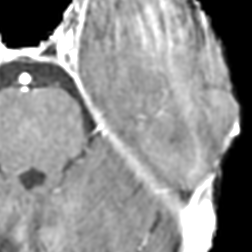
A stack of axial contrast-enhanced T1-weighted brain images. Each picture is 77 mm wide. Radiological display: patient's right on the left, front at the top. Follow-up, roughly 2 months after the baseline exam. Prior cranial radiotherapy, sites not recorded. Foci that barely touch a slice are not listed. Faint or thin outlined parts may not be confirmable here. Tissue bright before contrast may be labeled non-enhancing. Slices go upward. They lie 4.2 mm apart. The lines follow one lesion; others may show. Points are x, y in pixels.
Slice 1: the lesion has no outline here.
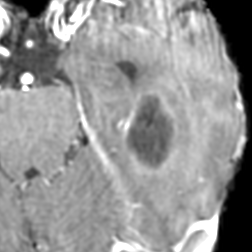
Slice 2: 27 × 19 mm, with a non-enhancing core, (149, 132).
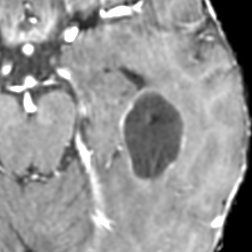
Slice 3: 31 × 23 mm, with a non-enhancing core, (152, 131).
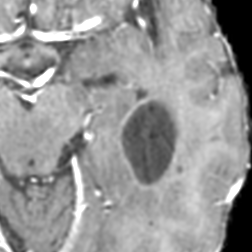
Slice 4: 30 × 20 mm, with a non-enhancing core, (148, 133).
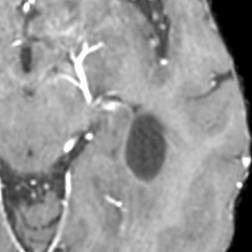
Slice 5: 23 × 15 mm, with a non-enhancing core, (143, 149).
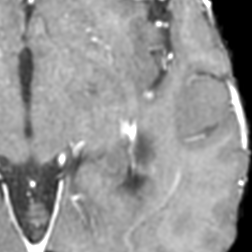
Slice 6: 13 × 9 mm, with a non-enhancing core, (144, 140).
Findings: There is a largely non-enhancing lesion in the left temporal lobe. Overall size: 31 × 23 mm axially, 21 mm craniocaudally; volume 6.7 mL. The non-enhancing core makes up 66% of its volume.